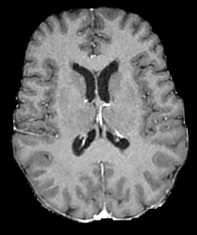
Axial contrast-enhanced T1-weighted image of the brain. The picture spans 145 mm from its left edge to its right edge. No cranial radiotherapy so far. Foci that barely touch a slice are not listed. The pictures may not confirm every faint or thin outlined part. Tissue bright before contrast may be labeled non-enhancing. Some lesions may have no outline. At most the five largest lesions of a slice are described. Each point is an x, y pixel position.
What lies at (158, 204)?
A thin, surface-based enhancing metastasis over the left parieto-occipital region measures 38 mm from end to end in four parts.